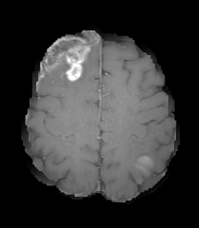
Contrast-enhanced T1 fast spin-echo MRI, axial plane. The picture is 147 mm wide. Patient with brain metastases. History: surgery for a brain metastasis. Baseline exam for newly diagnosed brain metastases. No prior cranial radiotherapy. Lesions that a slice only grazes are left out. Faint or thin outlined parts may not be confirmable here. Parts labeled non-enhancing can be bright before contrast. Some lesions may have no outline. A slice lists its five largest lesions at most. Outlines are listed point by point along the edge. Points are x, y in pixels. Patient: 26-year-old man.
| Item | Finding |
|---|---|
| Cavity | in the right frontal lobe, 12 × 6 mm; outline (70, 49) (78, 54) (81, 62) (67, 56) |
| Lesion 1 | enhancing tissue at the cavity margin in the right frontal lobe, 28 × 18 mm; outline (85, 46) (89, 46) (89, 51) (83, 56) (84, 61) (81, 63) (82, 66) (81, 74) (76, 79) (71, 80) (68, 79) (65, 74) (65, 71) (67, 70) (66, 69) (69, 66) (69, 64) (65, 57) (67, 48) (77, 47) (81, 52), except outline (71, 50) (74, 50) (74, 51) (78, 54) (81, 61) (71, 59) (69, 57) (68, 52) |
| Lesion 2 | poorly enhancing lesion in the left parietal lobe, 12 × 11 mm; outline (140, 155) (148, 155) (151, 159) (151, 164) (146, 170) (138, 167) (138, 157) |